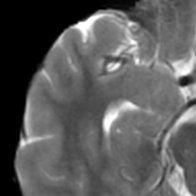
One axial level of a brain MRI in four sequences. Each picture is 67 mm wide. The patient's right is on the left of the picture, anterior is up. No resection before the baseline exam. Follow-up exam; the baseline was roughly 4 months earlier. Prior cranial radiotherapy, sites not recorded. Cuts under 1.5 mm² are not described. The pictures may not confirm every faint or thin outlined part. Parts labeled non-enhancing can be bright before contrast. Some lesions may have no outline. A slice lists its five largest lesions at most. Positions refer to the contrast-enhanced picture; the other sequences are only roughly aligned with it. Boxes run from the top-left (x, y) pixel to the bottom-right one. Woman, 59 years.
T2-weighted image.
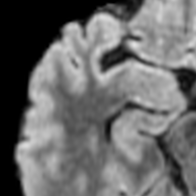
FLAIR image.
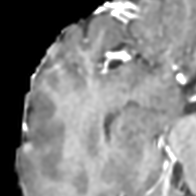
Post-contrast T1-weighted image.
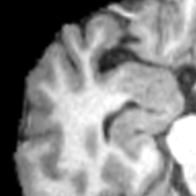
Pre-contrast T1-weighted image.
Findings: There is an enhancing lesion in the right temporal lobe, measuring 5 × 4 mm. Position: box (22, 141) to (34, 154).
Impression: Metastasis in the right temporal lobe.